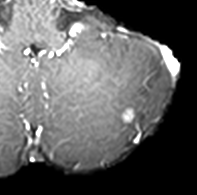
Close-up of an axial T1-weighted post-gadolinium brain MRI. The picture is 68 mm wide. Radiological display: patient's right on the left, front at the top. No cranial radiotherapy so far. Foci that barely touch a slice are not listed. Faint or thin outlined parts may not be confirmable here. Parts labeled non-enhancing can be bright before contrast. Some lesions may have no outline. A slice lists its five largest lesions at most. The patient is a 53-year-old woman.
An enhancing metastasis in the left cerebellar hemisphere measures 6 × 5 mm.